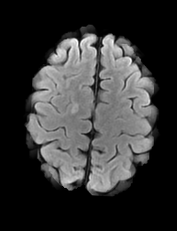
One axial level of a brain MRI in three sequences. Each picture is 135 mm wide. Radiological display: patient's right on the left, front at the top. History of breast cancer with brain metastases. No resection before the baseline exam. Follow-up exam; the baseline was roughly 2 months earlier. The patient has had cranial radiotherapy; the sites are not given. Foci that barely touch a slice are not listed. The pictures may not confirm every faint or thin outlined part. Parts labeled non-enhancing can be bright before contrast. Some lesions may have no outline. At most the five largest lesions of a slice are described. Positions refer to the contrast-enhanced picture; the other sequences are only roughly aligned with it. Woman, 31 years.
T2 FLAIR image.
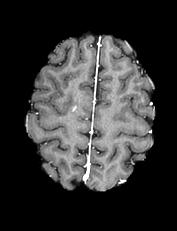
T1-weighted post-gadolinium image.
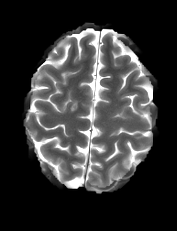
T2-weighted image.
Findings: There is an enhancing metastasis in the right frontal lobe, measuring 6 × 4 mm. T2/FLAIR-bright signal around it, in keeping with edema, spans 9 × 5 mm.
Impression: Enhancing metastasis in the right frontal lobe.